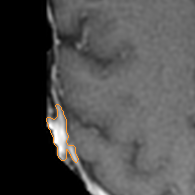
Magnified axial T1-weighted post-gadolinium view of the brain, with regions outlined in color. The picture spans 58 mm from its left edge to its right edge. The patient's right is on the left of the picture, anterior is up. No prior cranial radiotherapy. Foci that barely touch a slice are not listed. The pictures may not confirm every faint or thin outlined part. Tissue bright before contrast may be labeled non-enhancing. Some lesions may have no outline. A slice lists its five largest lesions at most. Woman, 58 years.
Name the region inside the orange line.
Over the right parietal region there is a sheet-like enhancing lesion, 18 mm long and up to 5 mm thick.